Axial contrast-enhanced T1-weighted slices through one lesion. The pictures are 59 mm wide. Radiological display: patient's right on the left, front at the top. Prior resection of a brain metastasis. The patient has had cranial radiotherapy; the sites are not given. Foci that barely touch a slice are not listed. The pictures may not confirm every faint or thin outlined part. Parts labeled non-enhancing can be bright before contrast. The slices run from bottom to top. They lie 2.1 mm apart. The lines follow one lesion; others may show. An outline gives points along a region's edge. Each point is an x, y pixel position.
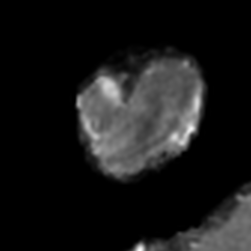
Slice 1: the lesion has no outline here.
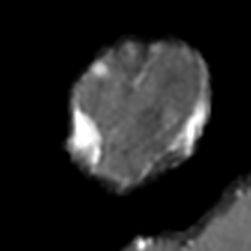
Slice 2: 14 × 6 mm, outline 74,107 79,107 98,130 101,155 96,164 87,160 74,142 78,121.
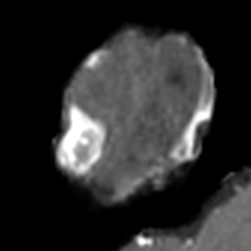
Slice 3: 16 × 13 mm, outline 73,105 108,127 104,155 88,176 70,174 57,159 64,116.
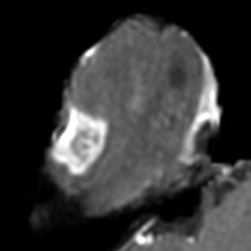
Slice 4: 16 × 14 mm, with a non-enhancing core, outline 73,104 108,123 107,148 85,176 64,172 49,155.
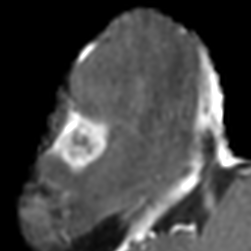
Slice 5: 15 × 14 mm, with a non-enhancing core, outline 70,112 89,115 107,127 106,154 85,172 70,171 47,153.
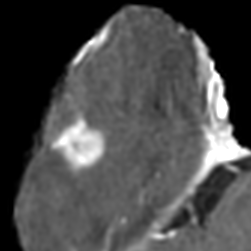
Slice 6: 13 × 13 mm, outline 79,116 101,131 108,148 91,169 75,173 49,143.
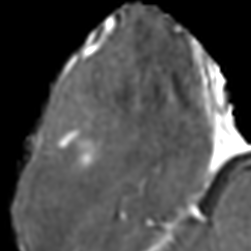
Slice 7: 10 × 9 mm, outline 72,127 78,127 85,136 98,142 98,158 88,169 81,169 75,161 79,150 74,143 67,148 59,147 59,137.
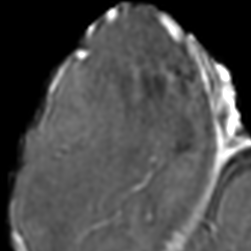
Slice 8: the lesion has no outline here.
Findings: The images show an enhancing lesion in the right temporal lobe. Overall size: 16 × 14 mm axially, 14 mm craniocaudally; volume 1.3 mL. About 7% of the lesion does not enhance.